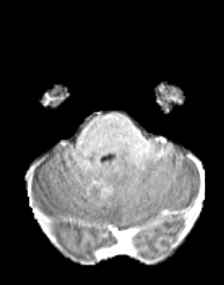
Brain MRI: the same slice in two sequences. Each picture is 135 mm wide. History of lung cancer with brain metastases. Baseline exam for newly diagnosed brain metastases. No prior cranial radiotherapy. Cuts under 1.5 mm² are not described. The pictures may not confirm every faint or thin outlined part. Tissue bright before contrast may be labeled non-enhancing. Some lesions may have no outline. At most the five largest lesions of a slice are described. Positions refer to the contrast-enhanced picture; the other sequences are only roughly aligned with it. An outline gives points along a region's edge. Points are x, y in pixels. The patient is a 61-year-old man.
Post-contrast T1-weighted image.
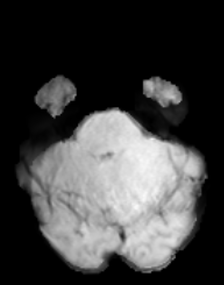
Pre-contrast T1-weighted image.
A poorly enhancing lesion, 18 × 15 mm, lies in the right cerebellar hemisphere. In the picture: outline (94, 180) (108, 181) (116, 188) (114, 196) (106, 204) (91, 200) (86, 195) (86, 189).